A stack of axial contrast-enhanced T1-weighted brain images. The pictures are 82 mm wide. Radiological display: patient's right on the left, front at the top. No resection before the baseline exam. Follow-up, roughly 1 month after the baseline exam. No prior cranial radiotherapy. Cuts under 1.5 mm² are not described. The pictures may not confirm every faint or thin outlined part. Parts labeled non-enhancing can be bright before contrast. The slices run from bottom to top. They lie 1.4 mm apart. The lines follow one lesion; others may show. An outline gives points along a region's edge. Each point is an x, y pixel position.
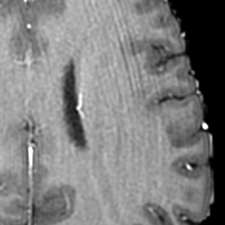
Slice 1: the lesion has no outline here.
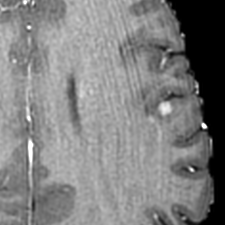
Slice 2: 11 × 6 mm in two parts, parts at outline 149,114 154,118 154,122 146,120 and outline 161,101 170,101 174,106 174,110 165,117 155,109.
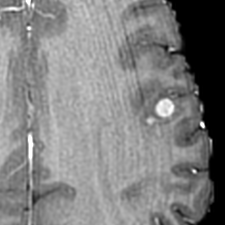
Slice 3: 13 × 8 mm in two parts, parts at outline 149,115 153,115 156,118 156,122 155,122 152,126 149,126 145,122 145,119 147,118 149,116 and outline 159,99 174,101 176,112 172,118 160,118 156,115 154,107.
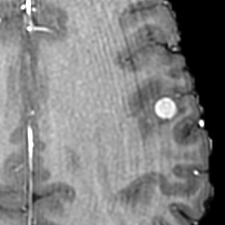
Slice 4: 12 × 9 mm in two parts, parts at outline 148,118 151,119 150,122 147,121 and outline 163,97 169,97 176,102 178,111 174,118 160,120 156,117 154,105.
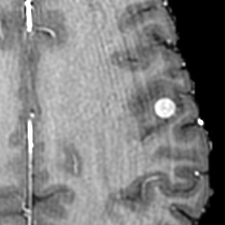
Slice 5: 9 × 8 mm, outline 161,97 169,97 176,104 177,111 174,117 157,117 153,105.
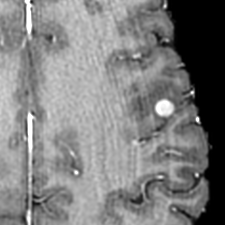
Slice 6: 8 × 8 mm, outline 159,99 169,99 176,104 176,110 170,118 160,118 155,113 154,107.
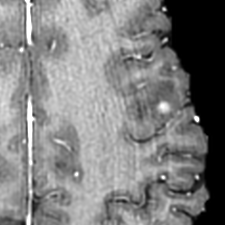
Slice 7: 6 × 5 mm, outline 161,101 171,103 172,112 166,115 158,113 156,105.
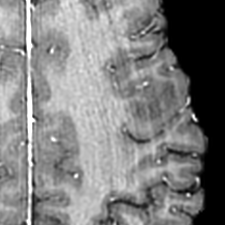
Slice 8: the lesion has no outline here.
The images show a metastatic lesion in the left frontoparietal region. Overall size: 13 × 8 mm axially, 9 mm craniocaudally; volume 0.37 mL.